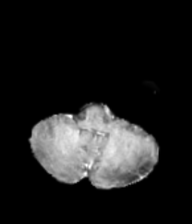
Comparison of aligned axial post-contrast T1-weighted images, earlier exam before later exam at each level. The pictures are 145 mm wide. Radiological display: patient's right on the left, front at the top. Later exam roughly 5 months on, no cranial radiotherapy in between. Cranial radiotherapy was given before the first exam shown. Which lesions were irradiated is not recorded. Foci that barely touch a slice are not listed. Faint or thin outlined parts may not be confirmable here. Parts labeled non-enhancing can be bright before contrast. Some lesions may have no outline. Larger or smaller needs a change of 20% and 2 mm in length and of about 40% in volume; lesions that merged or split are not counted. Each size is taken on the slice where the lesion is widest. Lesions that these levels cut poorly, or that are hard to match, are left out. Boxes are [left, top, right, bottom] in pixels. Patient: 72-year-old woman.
Level 1, earlier: lesion in the cerebellum near the midline, 4 mm, faint, box [99, 137, 102, 142].
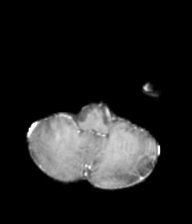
Level 1, later: the lesion in the cerebellum near the midline has no outline now; it measured 4 mm.
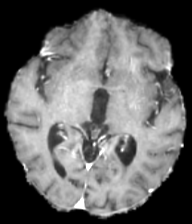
Level 2, earlier: lesion in the right parieto-occipital region, 13 mm.
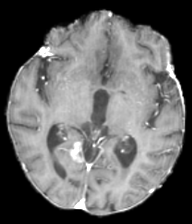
Level 2, later: the lesion in the right parieto-occipital region is larger: 17 mm, previously 13 mm.
- Among the lesions described: one larger and one no longer outlined.